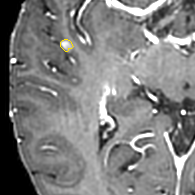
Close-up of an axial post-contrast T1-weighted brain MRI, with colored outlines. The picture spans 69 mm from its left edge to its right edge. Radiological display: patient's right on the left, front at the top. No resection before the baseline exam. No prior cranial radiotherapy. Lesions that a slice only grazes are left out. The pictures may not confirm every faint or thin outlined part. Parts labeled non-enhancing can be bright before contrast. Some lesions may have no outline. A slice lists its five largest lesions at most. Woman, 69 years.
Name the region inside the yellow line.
An enhancing nodule in the right temporal lobe measures 4 mm.